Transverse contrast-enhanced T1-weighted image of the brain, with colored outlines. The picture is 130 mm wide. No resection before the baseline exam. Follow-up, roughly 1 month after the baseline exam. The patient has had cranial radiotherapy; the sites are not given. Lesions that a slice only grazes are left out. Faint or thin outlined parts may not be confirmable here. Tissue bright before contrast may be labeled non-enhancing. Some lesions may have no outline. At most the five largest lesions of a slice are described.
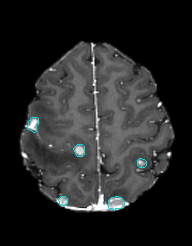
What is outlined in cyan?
There is an enhancing mass in the right frontoparietal region, measuring 10 × 8 mm. A metastasis, 6 × 6 mm, lies in the right parietal lobe. In the right frontoparietal region there is an enhancing nodule, 8 × 7 mm. In the left parieto-occipital region there is an enhancing lesion, 11 × 8 mm. There is a metastasis in the left parietal lobe, measuring 6 × 6 mm.